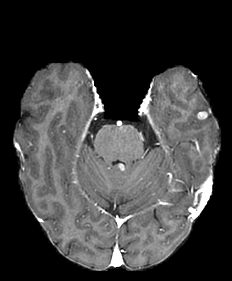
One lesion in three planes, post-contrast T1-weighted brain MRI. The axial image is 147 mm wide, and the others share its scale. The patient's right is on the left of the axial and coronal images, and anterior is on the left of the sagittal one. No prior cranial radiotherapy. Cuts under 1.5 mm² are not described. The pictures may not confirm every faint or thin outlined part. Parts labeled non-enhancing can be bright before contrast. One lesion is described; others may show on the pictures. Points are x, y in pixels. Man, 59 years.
Axial: 8 × 6 mm, (202, 115).
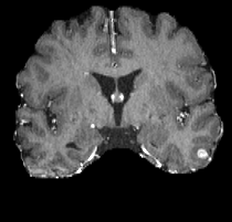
Coronal: 9 × 7 mm, (201, 153).
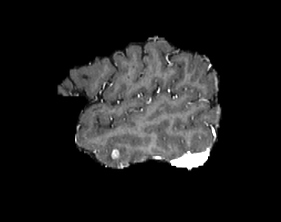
Sagittal: 7 × 7 mm, (115, 154).
- There is an enhancing lesion in the left temporal lobe.
- Overall size: 8 × 6 mm axially, 7 mm craniocaudally; volume 0.17 mL.